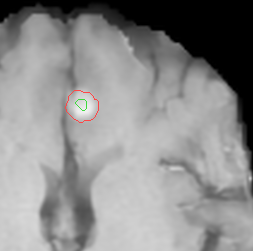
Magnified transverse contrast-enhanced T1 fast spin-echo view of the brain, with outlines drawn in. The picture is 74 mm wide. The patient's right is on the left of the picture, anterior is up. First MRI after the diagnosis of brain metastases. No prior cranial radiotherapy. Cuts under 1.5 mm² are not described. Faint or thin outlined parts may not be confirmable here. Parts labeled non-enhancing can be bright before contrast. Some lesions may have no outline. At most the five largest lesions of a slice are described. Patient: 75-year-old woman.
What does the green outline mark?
The non-enhancing core, 3 mm.
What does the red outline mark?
In the left frontal lobe there is an enhancing nodule, 10 × 9 mm. It has a non-enhancing center.